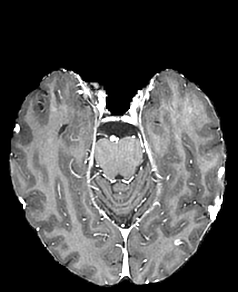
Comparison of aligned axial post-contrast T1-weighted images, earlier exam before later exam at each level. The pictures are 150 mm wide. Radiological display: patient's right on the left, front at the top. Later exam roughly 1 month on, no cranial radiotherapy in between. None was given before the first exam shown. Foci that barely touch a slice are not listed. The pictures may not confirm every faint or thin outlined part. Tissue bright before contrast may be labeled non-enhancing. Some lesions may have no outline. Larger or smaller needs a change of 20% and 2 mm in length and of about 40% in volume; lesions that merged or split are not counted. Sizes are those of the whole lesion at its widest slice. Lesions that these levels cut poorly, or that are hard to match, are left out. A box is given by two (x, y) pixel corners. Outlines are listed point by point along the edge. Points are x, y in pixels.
Level 1, earlier: lesion in the left temporo-occipital region, 6 mm, outline (178, 238) (180, 238) (180, 245) (175, 246) (175, 239).
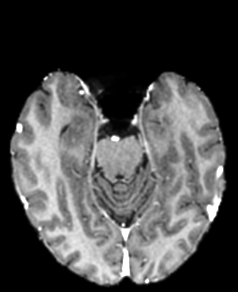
Level 1, later: the lesion in the left temporo-occipital region has no outline now; it measured 6 mm.
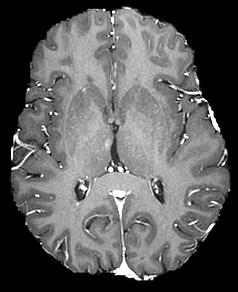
Level 2, earlier: lesion near the midline, 7 mm, outline (107, 138) (110, 138) (110, 140) (111, 141) (113, 141) (113, 143) (111, 146) (109, 146) (108, 144) (108, 146) (105, 147) (104, 143).
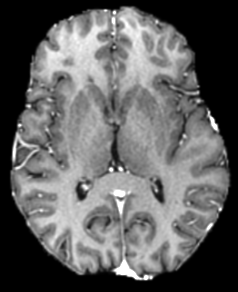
Level 2, later: the lesion near the midline has shrunk from 7 to 4 mm (volume 0.07 to 0.01 mL), box (107, 140)-(111, 146).
{"changes": "one smaller, one no longer outlined"}